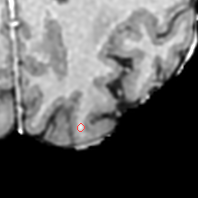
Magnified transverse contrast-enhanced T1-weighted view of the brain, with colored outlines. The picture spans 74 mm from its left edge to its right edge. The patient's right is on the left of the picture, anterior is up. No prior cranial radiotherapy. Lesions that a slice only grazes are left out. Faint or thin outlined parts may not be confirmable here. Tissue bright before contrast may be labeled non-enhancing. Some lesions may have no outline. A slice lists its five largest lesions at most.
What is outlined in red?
An enhancing lesion, 3 mm, lies in the left parietal lobe.